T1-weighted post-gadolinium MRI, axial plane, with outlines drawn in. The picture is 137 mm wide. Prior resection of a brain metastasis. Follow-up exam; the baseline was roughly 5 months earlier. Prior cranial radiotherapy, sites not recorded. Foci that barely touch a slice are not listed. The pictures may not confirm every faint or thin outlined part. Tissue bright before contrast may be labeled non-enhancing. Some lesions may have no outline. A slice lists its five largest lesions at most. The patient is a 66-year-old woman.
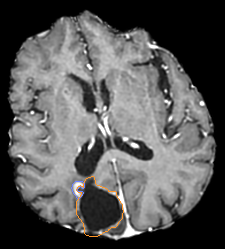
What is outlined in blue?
In the right parieto-occipital region there is enhancing tissue at the cavity margin, 11 × 7 mm.
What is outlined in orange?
Postoperative cavity in the right parieto-occipital region, 36 × 28 mm.